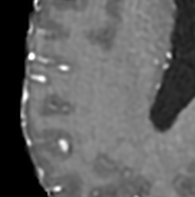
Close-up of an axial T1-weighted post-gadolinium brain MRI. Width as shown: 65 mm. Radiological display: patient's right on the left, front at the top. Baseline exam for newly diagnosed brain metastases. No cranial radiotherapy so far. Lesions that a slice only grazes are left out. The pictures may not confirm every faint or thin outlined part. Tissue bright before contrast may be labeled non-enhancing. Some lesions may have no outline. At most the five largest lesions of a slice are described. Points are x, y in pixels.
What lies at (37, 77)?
There is an enhancing lesion in the right cerebral hemisphere, measuring 9 × 7 mm in two parts.